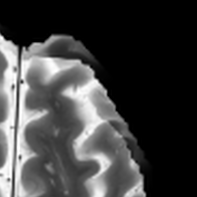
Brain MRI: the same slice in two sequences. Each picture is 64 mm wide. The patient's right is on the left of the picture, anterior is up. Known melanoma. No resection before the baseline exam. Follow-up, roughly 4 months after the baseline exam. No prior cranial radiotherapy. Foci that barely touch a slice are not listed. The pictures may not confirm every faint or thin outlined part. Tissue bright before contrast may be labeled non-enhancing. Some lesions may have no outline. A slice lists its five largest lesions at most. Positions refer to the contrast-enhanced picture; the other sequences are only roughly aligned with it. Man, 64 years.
T2-weighted image.
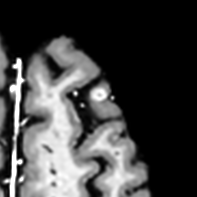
Post-contrast T1-weighted image.
- An enhancing lesion, 6 × 5 mm, lies in the left frontal region.